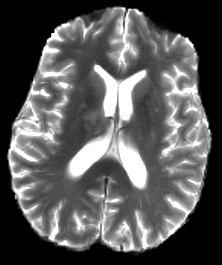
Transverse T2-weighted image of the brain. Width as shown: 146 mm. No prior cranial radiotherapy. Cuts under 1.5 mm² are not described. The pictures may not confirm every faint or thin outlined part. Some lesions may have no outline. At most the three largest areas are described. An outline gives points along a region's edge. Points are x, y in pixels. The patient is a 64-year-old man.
- Bright signal of 19 × 11 mm, edema or treatment change, borders a 17 × 11 mm lesion in the right subinsular region. Extent of the bright signal: outline (94, 111) (104, 111) (105, 116) (110, 119) (110, 132) (108, 133) (106, 137) (100, 137) (100, 134) (104, 132) (107, 127) (100, 121) (101, 116) (99, 113).
- A further patch of bright signal, 6 × 3 mm, borders the same lesion. Extent of the bright signal: outline (89, 111) (92, 111) (92, 114) (88, 115) (87, 116) (88, 118) (85, 118) (86, 112).